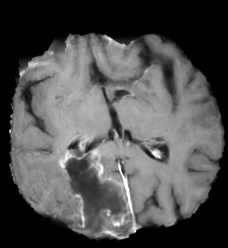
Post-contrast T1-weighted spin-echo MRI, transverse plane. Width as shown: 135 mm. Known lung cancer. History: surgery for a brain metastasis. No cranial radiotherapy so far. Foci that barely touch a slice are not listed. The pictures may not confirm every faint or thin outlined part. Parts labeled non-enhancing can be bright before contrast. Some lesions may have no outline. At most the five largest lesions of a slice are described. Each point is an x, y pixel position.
{"cavity": "in the right parieto-occipital region, 52 × 31 mm; (98, 195)", "lesion 1": "enhancement along the surgical cavity in the right frontoparietal region, 12 mm long and up to 3 mm thick; (71, 152)", "lesion 2": "enhancement along the surgical cavity in the right cerebral hemisphere, 12 × 4 mm in two parts; parts at (94, 153) and (99, 165)"}